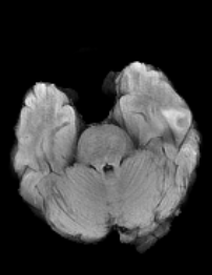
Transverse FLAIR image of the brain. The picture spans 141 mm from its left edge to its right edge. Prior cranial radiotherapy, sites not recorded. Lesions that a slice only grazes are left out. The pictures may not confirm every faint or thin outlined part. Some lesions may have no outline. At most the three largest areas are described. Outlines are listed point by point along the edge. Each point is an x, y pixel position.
Findings: Edema of 18 × 13 mm is seen at this level, with no outlined lesion in it. Extent of the bright signal: outline 169,109 179,110 185,114 183,119 180,119 177,121 177,125 182,127 180,131 171,129 168,121 162,114 162,110.